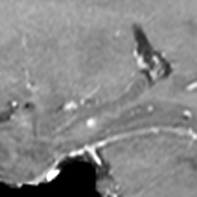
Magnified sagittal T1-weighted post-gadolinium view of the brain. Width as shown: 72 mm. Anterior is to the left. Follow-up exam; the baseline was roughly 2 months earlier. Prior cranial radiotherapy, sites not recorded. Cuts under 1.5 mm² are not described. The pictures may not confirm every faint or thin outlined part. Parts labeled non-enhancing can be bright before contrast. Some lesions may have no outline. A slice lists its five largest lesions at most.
- In the right temporal lobe there is a metastasis, 4 mm.